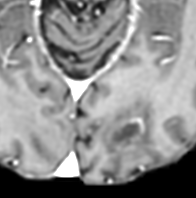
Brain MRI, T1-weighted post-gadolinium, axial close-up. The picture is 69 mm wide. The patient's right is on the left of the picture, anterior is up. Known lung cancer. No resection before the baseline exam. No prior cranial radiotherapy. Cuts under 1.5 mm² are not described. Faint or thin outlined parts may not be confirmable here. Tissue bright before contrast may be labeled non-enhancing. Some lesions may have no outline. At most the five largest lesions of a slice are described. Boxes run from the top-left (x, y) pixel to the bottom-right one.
- In the left occipital lobe there is a metastatic lesion, 15 × 11 mm. Location in the picture: box (105, 115) to (146, 152).